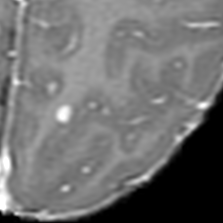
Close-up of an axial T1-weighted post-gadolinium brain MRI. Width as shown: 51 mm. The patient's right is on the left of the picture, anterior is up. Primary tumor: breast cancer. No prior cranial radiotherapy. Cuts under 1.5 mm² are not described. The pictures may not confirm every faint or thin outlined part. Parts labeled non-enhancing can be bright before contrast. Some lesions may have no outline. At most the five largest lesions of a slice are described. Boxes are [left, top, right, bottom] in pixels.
An enhancing lesion, 5 × 5 mm, lies in the left parietal lobe. Location in the picture: box [54, 105, 72, 124].